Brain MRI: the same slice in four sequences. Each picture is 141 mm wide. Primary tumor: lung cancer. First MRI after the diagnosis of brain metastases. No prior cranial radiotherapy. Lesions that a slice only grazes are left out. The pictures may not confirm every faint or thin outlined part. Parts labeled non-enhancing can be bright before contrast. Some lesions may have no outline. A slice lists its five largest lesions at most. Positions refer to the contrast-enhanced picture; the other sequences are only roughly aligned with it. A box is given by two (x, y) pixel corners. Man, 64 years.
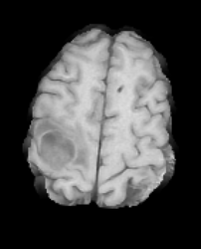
Pre-contrast T1-weighted image.
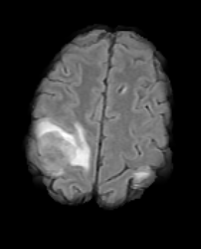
FLAIR image.
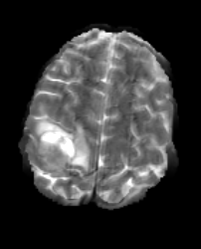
T2-weighted image.
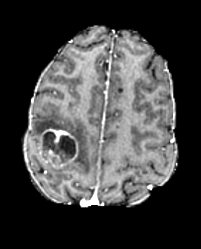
Post-contrast T1-weighted image.
- A ring-enhancing metastasis in the right frontoparietal region measures 31 × 30 mm. It is ring-enhancing. Edema of 50 × 29 mm is outlined next to it on this slice. Position: box (38, 127)-(80, 169).
- In the left frontoparietal region there is a lesion, 7 × 5 mm. Edema of 7 × 5 mm is outlined next to it on this slice. In the picture: box (140, 168)-(149, 176).